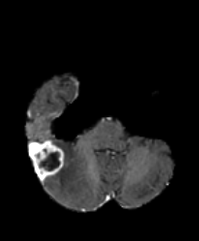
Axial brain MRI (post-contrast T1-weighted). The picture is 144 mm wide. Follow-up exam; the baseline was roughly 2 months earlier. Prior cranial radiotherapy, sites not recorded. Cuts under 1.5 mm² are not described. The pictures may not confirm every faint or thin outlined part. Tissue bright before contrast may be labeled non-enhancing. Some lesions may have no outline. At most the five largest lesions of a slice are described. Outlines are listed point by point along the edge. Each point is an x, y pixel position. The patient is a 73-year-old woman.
- A ring-enhancing metastasis, 28 × 24 mm, lies near the tentorium on the right. It is partly non-enhancing. Location in the picture: outline (47, 140) (63, 150) (65, 164) (56, 175) (42, 179) (34, 167) (33, 153).